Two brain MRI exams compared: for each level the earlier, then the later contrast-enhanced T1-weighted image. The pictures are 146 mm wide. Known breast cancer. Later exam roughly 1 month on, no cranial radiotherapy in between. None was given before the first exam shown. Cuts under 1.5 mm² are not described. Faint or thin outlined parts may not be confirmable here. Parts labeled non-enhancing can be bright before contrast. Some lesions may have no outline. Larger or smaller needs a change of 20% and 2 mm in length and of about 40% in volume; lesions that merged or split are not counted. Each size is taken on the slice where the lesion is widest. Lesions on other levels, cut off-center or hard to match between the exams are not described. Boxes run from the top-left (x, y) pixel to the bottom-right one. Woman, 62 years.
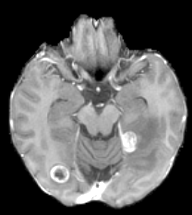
Level 1, earlier: lesion in the right temporo-occipital region, 16 mm, box (50, 164) to (69, 183); lesion near the tentorium on the left, 19 mm, box (121, 131) to (139, 153); lesion near the tentorium on the left, 6 mm, faint, box (115, 198) to (121, 204).
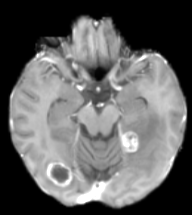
Level 1, later: the lesion in the right temporo-occipital region has a volume of 4.0 mL, previously 1.6 mL, box (46, 162) to (74, 187); the lesion near the tentorium on the left measures 18 mm against 19 mm before (volume 2.3 to 2.8 mL), box (121, 131) to (139, 153); the lesion near the tentorium on the left measures 7 mm, previously 6 mm (volume 0.07 to 0.12 mL), box (114, 199) to (123, 206).
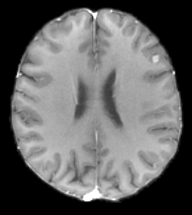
Level 2, earlier: lesion in the left frontal lobe, 8 mm, box (151, 55) to (160, 63).
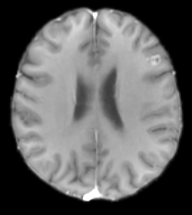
Level 2, later: the lesion in the left frontal lobe has grown from 8 to 13 mm, parts at box (146, 58) to (149, 61) and box (150, 54) to (163, 67).
- Among the lesions described: one larger.